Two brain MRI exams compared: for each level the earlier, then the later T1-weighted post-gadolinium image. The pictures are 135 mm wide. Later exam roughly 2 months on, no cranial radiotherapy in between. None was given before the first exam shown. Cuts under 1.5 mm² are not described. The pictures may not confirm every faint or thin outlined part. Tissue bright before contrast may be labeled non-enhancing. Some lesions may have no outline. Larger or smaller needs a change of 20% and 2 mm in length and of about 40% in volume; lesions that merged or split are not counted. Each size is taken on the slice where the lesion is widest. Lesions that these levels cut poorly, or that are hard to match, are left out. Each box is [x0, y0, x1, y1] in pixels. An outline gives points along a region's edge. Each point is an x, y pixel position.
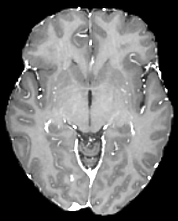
Level 1, earlier: lesion near the tentorium on the right, 6 mm, outline 70,175 73,175 74,177 73,182 70,182.
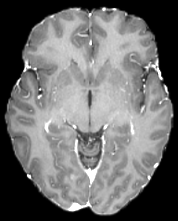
Level 1, later: the lesion near the tentorium on the right measures 5 mm against 6 mm before (volume 0.05 to 0.04 mL), box [70, 173, 74, 179].
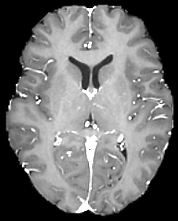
Level 2, earlier: lesion in the left occipital lobe, 2 mm, faint, box [124, 202, 126, 205].
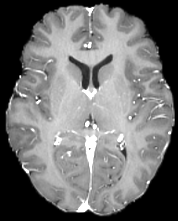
Level 2, later: the lesion in the left occipital lobe measures 4 mm against 2 mm before (volume 0.005 to 0.01 mL), box [124, 200, 128, 204].
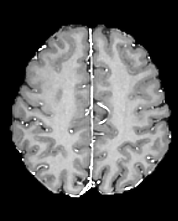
Level 3, earlier: lesion in the right parietal lobe, 4 mm, faint, box [36, 121, 40, 125].
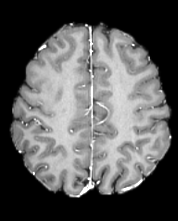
Level 3, later: the lesion in the right parietal lobe is larger: 6 mm, previously 4 mm (volume 0.02 to 0.05 mL), box [34, 119, 40, 125].
Findings: Outlined metastases on the whole exam: three earlier, three now. Their total volume went from 0.08 to 0.10 mL. Among the lesions described: one larger.